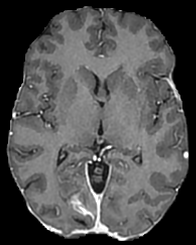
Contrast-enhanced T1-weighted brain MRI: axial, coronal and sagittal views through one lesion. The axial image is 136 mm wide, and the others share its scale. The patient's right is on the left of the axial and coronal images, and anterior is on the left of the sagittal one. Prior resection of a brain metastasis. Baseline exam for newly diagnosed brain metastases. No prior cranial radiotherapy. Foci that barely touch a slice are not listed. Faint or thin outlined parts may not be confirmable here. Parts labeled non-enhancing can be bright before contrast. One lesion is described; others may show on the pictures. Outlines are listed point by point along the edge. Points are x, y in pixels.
Axial: 23 × 14 mm in two parts, parts at outline 77,193 80,194 80,199 83,202 83,204 90,211 93,212 95,219 91,217 92,215 86,209 84,210 89,214 88,216 84,216 76,212 72,206 69,204 70,199 and outline 82,187 85,190 81,191.
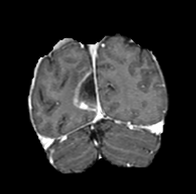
Coronal: 28 mm long and up to 6 mm thick, outline 88,72 92,72 83,84 83,91 80,95 80,99 85,105 88,103 92,111 83,111 73,104 73,98 75,95 75,88 78,82.
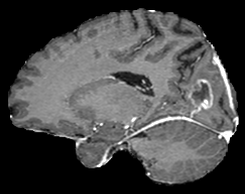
Sagittal: 24 × 19 mm in two parts, parts at outline 189,94 192,94 190,98 188,97 and outline 198,79 207,79 211,82 212,90 214,92 214,105 209,110 202,110 201,112 195,112 196,109 191,100 195,99 196,102 199,104 209,97 208,88 205,85 203,84 202,85 202,89 200,92 196,90 197,87 196,82.
The images show enhancement along the surgical cavity in the right parieto-occipital region. It extends over 23 mm in the axial plane and 29 mm in height; volume 1.9 mL.